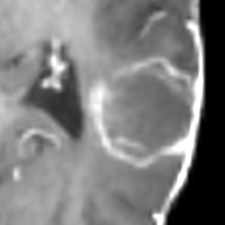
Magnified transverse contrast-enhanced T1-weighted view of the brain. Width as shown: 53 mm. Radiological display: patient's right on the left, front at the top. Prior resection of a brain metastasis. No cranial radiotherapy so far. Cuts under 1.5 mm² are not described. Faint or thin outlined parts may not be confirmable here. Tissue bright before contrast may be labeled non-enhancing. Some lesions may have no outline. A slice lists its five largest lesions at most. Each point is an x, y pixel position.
There is a surgical cavity in the left temporal lobe, 24 × 22 mm on this slice. Position: (146, 108). Enhancement along the surgical cavity, 28 mm long and up to 4 mm thick, lies in the left temporal lobe. In the picture: (93, 97).